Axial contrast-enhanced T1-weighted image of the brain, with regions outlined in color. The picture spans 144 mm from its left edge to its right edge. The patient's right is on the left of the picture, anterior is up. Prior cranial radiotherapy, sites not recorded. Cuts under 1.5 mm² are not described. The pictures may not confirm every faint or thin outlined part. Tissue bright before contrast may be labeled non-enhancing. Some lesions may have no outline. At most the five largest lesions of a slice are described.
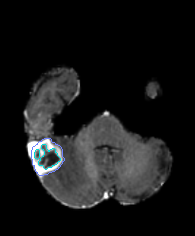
Blue: tumor; cyan: non-enhancing core.
{"lesion 1": "ring-enhancing metastasis near the tentorium on the right, 28 × 25 mm, partly non-enhancing"}